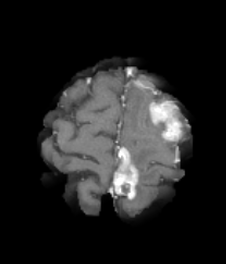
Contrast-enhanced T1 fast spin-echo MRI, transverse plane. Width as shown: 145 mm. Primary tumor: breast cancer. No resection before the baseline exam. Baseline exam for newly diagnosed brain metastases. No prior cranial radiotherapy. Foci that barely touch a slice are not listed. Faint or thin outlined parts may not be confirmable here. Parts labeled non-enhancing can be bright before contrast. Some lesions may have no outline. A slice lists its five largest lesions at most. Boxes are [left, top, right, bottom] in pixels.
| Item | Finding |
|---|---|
| Lesion 1 | enhancing mass in the left frontoparietal region, 36 × 19 mm, small non-enhancing parts; box [112, 145, 138, 199] |
| Lesion 2 | faint lesion in the left frontal lobe, 8 × 3 mm; box [138, 76, 149, 84] |
| Lesion 3 | enhancing lesion in the left frontal lobe, 31 × 20 mm; box [147, 99, 183, 142] |